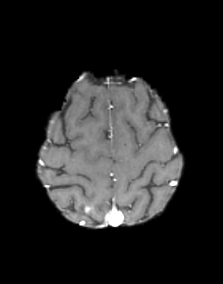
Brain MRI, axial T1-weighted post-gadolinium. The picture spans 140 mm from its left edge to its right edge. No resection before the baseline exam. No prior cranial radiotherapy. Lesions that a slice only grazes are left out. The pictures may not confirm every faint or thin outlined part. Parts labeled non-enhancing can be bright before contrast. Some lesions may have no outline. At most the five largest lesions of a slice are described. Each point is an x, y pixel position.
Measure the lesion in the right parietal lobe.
About 9 × 7 mm.
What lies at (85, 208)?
In the right parietal lobe there is a ring-enhancing metastasis, 9 × 7 mm. It is ring-enhancing.